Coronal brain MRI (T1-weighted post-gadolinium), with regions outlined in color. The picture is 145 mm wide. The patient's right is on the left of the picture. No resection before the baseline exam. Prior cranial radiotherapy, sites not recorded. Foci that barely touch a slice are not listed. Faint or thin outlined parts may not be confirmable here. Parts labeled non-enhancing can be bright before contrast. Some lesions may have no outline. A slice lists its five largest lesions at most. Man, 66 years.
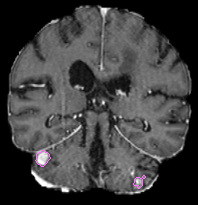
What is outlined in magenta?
A metastasis, 11 × 10 mm, lies in the right cerebellar hemisphere. In the left cerebellar hemisphere there is a metastasis, 10 × 7 mm in two parts.